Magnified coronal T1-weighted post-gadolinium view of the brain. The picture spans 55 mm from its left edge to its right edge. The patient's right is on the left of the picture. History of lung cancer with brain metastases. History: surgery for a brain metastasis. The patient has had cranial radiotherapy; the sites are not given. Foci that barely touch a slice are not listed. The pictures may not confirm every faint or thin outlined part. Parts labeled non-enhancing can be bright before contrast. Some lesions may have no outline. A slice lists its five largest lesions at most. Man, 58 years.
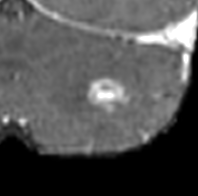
Findings: In the left cerebellar hemisphere there is an enhancing lesion, 12 × 9 mm.
Impression: Enhancing metastasis in the left cerebellar hemisphere.